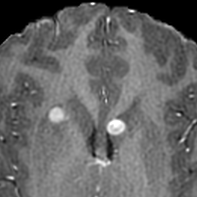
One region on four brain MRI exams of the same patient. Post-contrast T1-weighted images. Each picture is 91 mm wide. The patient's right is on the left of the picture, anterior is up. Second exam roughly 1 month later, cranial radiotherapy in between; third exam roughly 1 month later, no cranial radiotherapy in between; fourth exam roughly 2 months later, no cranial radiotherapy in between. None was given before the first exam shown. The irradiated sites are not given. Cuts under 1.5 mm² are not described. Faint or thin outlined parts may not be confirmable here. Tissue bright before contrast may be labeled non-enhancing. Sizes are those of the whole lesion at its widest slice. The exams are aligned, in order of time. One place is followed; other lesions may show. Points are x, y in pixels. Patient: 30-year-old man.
First exam: 10 × 9 mm, 0.35 mL, (115, 127).
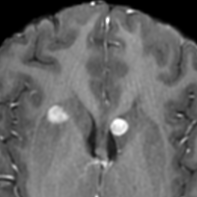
Second exam: 9 × 8 mm, 0.35 mL, (118, 125).
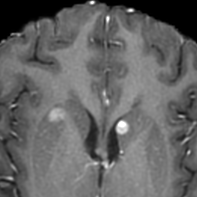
Third exam: 8 × 7 mm, 0.19 mL, (122, 127).
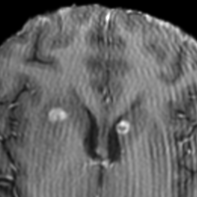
Fourth exam: 8 × 7 mm, 0.20 mL, (122, 128).
{"lesion": "lesion in the left cerebral hemisphere", "second exam": "shows no clear change in size (9 mm, previously 10 mm)", "third exam": "measures 8 mm against 9 mm before (volume 0.35 to 0.19 mL)", "fourth exam": "measures about the same, 8 mm"}